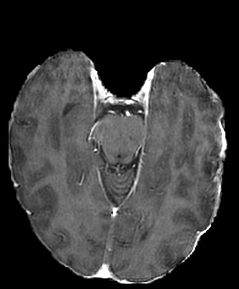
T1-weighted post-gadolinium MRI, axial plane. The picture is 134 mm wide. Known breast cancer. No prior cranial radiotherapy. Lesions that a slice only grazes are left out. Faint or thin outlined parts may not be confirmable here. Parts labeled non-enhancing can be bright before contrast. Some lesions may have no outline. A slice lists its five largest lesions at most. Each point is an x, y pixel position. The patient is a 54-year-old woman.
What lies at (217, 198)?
A thin, surface-based enhancing metastasis over the left cerebral hemisphere measures 99 mm from end to end in five parts.